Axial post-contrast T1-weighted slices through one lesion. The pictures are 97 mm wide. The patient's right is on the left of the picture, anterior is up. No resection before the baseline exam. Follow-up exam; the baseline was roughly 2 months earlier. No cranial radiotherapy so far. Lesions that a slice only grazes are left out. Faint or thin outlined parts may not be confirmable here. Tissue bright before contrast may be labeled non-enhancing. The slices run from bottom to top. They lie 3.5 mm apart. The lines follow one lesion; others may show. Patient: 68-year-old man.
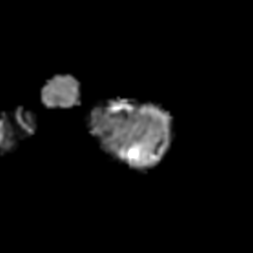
Slice 1: 4 mm.
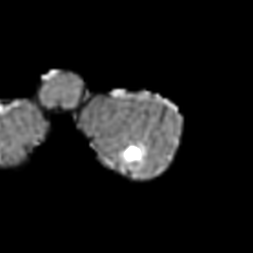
Slice 2: 9 × 8 mm, with a part labeled non-enhancing.
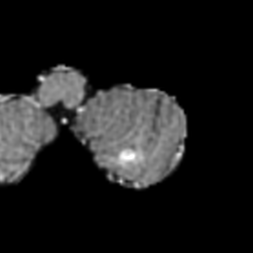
Slice 3: 13 × 8 mm, with a part labeled non-enhancing.
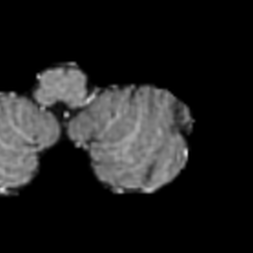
Slice 4: 12 × 10 mm, with a part labeled non-enhancing.
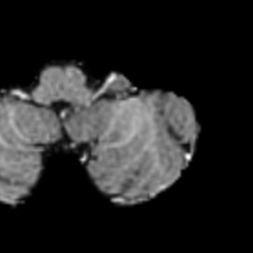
Slice 5: 8 × 6 mm, with a part labeled non-enhancing.
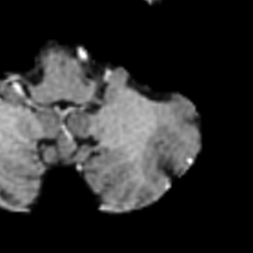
Slice 6: the lesion has no outline here.
- The images show a lesion in the left cerebellar hemisphere.
- It measures 13 × 8 mm in the axial plane and 18 mm in total height, with a volume of 0.83 mL.
- The part labeled non-enhancing makes up 76% of its volume.